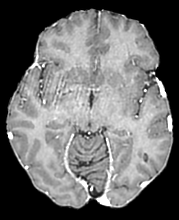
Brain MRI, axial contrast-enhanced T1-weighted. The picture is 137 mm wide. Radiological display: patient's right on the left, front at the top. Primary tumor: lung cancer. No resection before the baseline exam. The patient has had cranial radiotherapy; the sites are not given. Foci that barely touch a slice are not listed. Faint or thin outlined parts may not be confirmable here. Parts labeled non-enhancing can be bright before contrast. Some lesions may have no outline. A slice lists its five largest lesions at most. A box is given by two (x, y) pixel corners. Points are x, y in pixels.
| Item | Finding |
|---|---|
| Cavity | in the left temporal lobe, 9 × 5 mm; box (143, 152)-(149, 163) |
| Lesion 1 | enhancing tissue at the cavity margin in the left temporal lobe, 5 × 2 mm; (143, 162) |
| Lesion 2 | enhancement along the surgical cavity in the left temporal lobe, 3 mm, faint; box (144, 150)-(147, 153) |